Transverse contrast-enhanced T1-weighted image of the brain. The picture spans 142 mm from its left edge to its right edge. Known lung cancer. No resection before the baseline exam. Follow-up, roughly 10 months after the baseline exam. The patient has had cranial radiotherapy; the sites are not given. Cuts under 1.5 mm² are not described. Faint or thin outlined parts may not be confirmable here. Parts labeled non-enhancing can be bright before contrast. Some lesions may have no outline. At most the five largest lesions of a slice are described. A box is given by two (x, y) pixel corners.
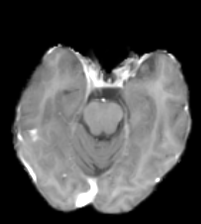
- There is a surgical cavity in the right temporal lobe, 7 × 5 mm on this slice. Position: box (37, 129)-(44, 137).
- In the right temporal lobe there is enhancing tissue at the cavity margin, 9 × 7 mm. Position: box (28, 129)-(37, 141).